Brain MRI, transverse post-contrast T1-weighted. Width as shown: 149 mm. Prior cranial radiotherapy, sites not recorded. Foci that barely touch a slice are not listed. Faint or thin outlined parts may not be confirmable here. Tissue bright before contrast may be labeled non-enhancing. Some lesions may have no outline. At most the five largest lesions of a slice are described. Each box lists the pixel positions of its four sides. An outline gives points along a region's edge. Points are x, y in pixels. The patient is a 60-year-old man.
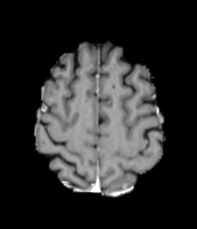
There is a thin, surface-based enhancing metastasis over the right frontoparietal region, measuring 30 mm from end to end in two parts. Its enhancement is faint at this level. In the picture: parts at outline (37, 111) (42, 114) (42, 118) (39, 121) (39, 129) (37, 130) (37, 134) (34, 136) (34, 124) (37, 122) and box left=36, top=146, right=37, bottom=150. Over the right frontal region there is a sheet-like enhancing lesion, 12 mm long and up to 2 mm thick. Its enhancement is faint at this level. In the picture: box left=42, top=84, right=46, bottom=100. A thin, surface-based enhancing metastasis, 16 mm long and up to 3 mm thick, lies over the left cerebral hemisphere. Location in the picture: outline (130, 187) (133, 187) (132, 191) (127, 192) (126, 194) (121, 195) (118, 197) (114, 196) (115, 192) (122, 191) (123, 189). There is a sheet-like enhancing lesion over the left frontoparietal region, measuring 13 mm long and up to 3 mm thick. Location in the picture: box left=157, top=107, right=163, bottom=123.